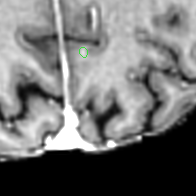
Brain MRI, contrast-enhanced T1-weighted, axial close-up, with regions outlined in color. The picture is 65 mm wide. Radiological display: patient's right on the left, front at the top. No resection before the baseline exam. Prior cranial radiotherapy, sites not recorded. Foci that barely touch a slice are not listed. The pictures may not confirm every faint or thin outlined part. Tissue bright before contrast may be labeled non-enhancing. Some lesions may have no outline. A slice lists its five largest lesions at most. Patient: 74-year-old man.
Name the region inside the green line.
An enhancing lesion, 3 mm, lies in the paramedian parietal region.